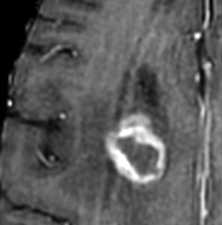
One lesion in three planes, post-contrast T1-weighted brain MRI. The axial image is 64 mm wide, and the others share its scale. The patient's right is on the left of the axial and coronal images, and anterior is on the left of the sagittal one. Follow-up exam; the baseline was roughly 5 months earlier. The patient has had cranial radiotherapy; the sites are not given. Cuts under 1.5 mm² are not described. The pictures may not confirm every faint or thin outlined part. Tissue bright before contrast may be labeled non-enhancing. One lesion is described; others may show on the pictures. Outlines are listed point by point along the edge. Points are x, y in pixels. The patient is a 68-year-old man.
Axial: 22 × 18 mm, outline 136,112 146,113 166,145 163,175 151,185 133,185 116,173 103,148 108,132.
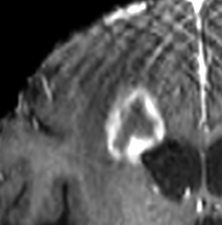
Coronal: 24 × 18 mm, outline 138,84 158,101 166,123 163,143 142,158 143,168 111,161 103,130 117,95.
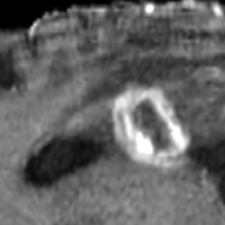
Sagittal: 30 × 21 mm, outline 125,84 168,94 191,144 183,159 194,160 184,168 138,168 130,161 112,133 113,101.
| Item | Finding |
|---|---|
| Lesion | enhancing mass in the right cerebral hemisphere |
| Size | 22 × 18 mm axial, 24 mm high, 4.1 mL |
| Non-enhancing core | 20% |